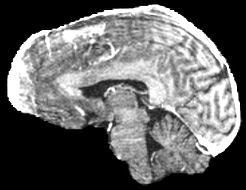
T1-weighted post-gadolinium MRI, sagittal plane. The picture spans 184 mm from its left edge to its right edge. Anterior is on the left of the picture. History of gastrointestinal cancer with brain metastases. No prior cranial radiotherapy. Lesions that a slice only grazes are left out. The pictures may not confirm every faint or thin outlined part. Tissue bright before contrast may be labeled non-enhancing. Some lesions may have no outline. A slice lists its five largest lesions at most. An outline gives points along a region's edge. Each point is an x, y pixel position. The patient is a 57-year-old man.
Findings: Postoperative cavity in the left cerebral hemisphere, 24 × 20 mm. Position: outline 94,42 106,42 112,49 115,49 115,63 109,63 109,66 103,68 93,68 84,58 92,46 97,45 92,44. Enhancing tissue at the cavity margin, 25 × 10 mm in two parts, lies near the midline. Position: parts at (89, 48) and outline 107,42 110,42 113,45 113,49 110,48.
Impression: Enhancement along the surgical cavity near the midline.